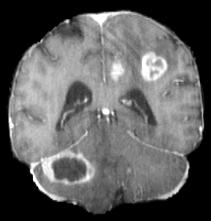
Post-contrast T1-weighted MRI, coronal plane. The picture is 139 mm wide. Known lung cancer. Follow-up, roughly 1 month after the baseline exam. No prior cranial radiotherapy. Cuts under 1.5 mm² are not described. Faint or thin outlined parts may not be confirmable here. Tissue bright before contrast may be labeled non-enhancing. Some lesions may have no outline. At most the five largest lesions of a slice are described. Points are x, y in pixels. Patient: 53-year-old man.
Three metastases lie at this level. A ring-enhancing lesion, 37 × 25 mm, lies in the right posterior fossa. It enhances as a rim around a non-enhancing center. In the picture: (68, 168). A metastasis in the left frontoparietal region measures 13 × 10 mm. Location in the picture: (117, 70). An enhancing metastasis in the left frontoparietal region measures 21 × 19 mm. It is partly non-enhancing. Position: (153, 67).